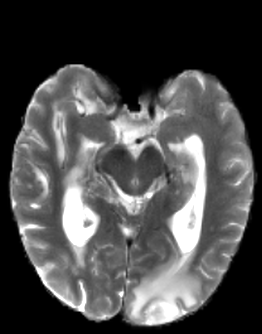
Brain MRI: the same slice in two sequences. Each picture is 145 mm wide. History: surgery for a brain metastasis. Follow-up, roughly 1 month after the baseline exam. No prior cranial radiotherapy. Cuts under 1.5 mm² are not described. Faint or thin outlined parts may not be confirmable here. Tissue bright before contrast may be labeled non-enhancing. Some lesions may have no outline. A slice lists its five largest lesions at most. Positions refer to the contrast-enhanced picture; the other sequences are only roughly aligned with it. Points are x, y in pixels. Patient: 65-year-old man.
T2-weighted image.
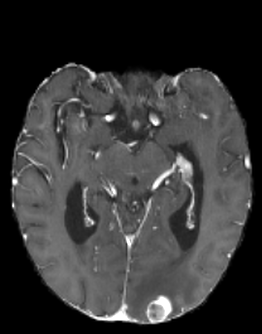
Post-contrast T1-weighted image.
- A metastatic lesion in the left parieto-occipital region measures 18 × 14 mm. Its center does not enhance. T2/FLAIR-bright signal around it, in keeping with edema, spans 50 × 34 mm. In the picture: (158, 310).